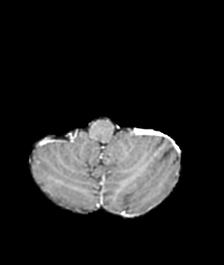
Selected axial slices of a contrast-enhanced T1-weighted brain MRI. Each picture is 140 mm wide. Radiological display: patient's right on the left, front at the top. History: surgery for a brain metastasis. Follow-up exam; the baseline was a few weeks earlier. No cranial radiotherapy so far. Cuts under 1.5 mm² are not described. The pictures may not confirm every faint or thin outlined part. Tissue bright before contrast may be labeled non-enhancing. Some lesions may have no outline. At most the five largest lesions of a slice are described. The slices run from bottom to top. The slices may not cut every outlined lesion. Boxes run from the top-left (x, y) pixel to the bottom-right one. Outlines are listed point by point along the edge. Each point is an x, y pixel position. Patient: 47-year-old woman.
Slice 1: Poorly enhancing lesion in the right cerebellar hemisphere, 2 mm, box (36, 161) to (39, 164).
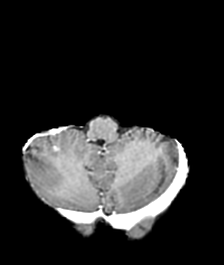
Slice 2: Enhancing nodule in the right cerebellar hemisphere, 5 × 5 mm; poorly enhancing lesion in the cerebellum near the midline, 7 × 5 mm in two parts, parts at box (106, 203) to (111, 211) and box (112, 204) to (117, 210).
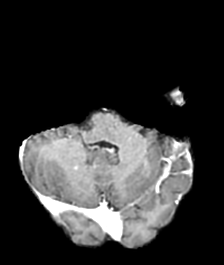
Slice 3: Lesion in the right cerebellar hemisphere, 4 mm, box (73, 165) to (78, 170).
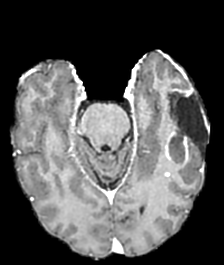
Slice 4: Enhancing tissue at the cavity margin in the left temporal lobe, 48 × 21 mm in three parts; lesion in the left temporal lobe, 4 mm; surgical cavity in the left temporal lobe, 45 × 27 mm.
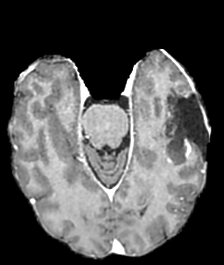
Slice 5: Metastatic lesion in the left temporal lobe, 4 mm, box (165, 175) to (171, 180); enhancing tissue at the cavity margin in the left temporal lobe, 18 × 11 mm in two parts; enhancing tissue at the cavity margin in the left cerebral hemisphere, 2 mm, box (168, 112) to (170, 114); surgical cavity in the left temporal lobe, 49 × 29 mm.
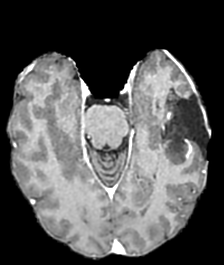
Slice 6: Enhancing metastasis near the tentorium on the right, 5 × 4 mm; enhancement along the surgical cavity in the left temporal lobe, 3 mm; enhancing tissue at the cavity margin in the left cerebral hemisphere, 4 mm; metastatic lesion in the left temporal lobe, 3 mm, box (167, 176) to (171, 181); enhancement along the surgical cavity in the left temporal lobe, 13 mm long and up to 4 mm thick; surgical cavity in the left temporal lobe, 48 × 29 mm.
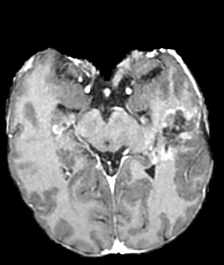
Slice 7: Metastasis in the right cerebral hemisphere, 6 × 5 mm; enhancement along the surgical cavity in the left cerebral hemisphere, 24 × 11 mm in three parts; enhancement along the surgical cavity in the left temporal lobe, 23 × 9 mm in two parts; surgical cavity in the left temporal lobe, 23 × 18 mm.
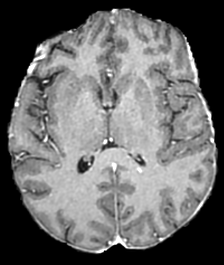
Slice 8: Enhancing metastasis in the left cerebral hemisphere, 5 mm.
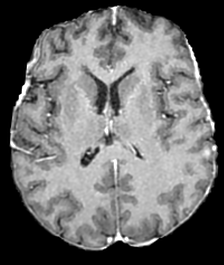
Slice 9: Enhancing metastasis in the left parietal lobe, 6 × 6 mm.
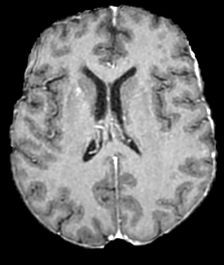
Slice 10: Metastasis in the right subinsular region, 6 × 4 mm; enhancing metastasis in the left parietal lobe, 4 mm.
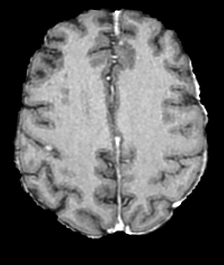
Slice 11: Enhancing metastasis in the right frontoparietal region, 5 mm; enhancing metastasis in the paramedian frontal region, 3 mm.
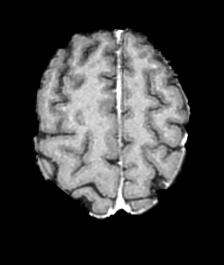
Slice 12: Enhancing lesion in the left frontal lobe, 3 mm.
- Outlined metastases on these slices: 13.
- The largest by volume lies in the cerebellum near the midline and measures 7 × 5 mm.
- Surgical cavity in the left temporal lobe, 49 × 29 mm, with 3.1 mL of enhancing tissue at its margin.